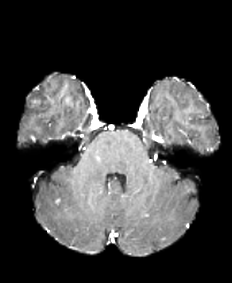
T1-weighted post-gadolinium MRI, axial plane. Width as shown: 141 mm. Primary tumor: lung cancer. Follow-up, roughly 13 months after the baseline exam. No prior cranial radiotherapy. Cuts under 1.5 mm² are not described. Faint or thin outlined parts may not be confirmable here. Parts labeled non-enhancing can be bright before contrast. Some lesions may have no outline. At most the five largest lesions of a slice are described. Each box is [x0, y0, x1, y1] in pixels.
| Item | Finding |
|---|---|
| Lesion 1 | enhancing lesion in the right cerebellar hemisphere, 4 mm; box [55, 199, 61, 204] |
| Lesion 2 | lesion in the right cerebellar hemisphere, 2 mm, faint; box [75, 228, 78, 232] |
| Lesion 3 | enhancing lesion in the right posterior fossa, 3 mm; box [97, 156, 100, 161] |
| Lesion 4 | enhancing metastasis in the left cerebellar hemisphere, 4 mm; box [144, 213, 150, 217] |
| Lesion 5 | enhancing nodule in the left cerebellar hemisphere, 2 mm; box [162, 238, 165, 240] |